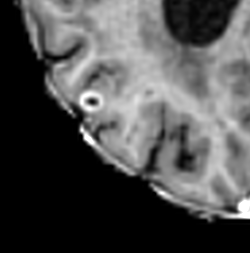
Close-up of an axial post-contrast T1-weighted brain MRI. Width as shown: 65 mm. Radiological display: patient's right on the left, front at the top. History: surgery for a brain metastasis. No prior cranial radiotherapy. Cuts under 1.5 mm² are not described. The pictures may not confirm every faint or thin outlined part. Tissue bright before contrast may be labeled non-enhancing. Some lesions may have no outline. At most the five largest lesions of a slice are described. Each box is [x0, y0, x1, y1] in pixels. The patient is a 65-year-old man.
{"lesion 1": "enhancing lesion in the right parietal lobe, 7 × 6 mm, non-enhancing center; box [75, 91, 102, 111]"}